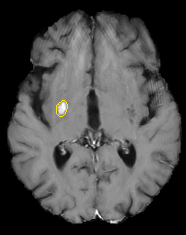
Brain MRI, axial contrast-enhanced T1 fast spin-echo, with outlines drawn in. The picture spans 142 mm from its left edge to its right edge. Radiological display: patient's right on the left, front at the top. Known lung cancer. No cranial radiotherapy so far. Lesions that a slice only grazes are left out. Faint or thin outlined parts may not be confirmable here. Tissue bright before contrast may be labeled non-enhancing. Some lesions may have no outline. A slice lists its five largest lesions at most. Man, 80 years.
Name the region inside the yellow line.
A metastasis in the right deep gray matter measures 12 × 8 mm.